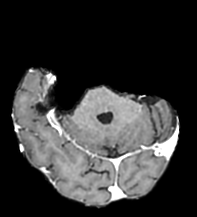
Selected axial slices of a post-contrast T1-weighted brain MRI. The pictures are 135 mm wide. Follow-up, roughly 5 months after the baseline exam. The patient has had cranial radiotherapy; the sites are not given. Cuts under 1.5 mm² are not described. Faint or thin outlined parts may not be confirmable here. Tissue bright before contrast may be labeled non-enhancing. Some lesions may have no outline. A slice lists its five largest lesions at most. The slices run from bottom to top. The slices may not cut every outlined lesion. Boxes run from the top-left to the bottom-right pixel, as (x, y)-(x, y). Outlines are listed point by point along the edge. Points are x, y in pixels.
Slice 1: No lesion marked on this slice.
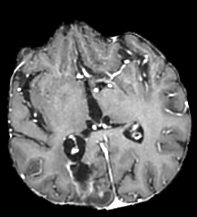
Slice 2: Enhancing tissue at the cavity margin in the right parietal lobe, 28 × 16 mm in three parts, parts at (69, 163) and (76, 184) and (90, 187); enhancement along the surgical cavity in the right parieto-occipital region, 3 mm, (84, 195); enhancing tissue at the cavity margin in the right parieto-occipital region, 4 mm, (101, 193); surgical cavity in the right parieto-occipital region, 25 × 22 mm; (82, 171).
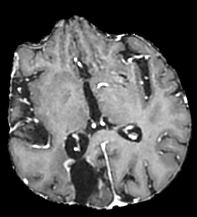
Slice 3: Enhancement along the surgical cavity in the right parietal lobe, 21 × 10 mm in two parts, parts at (65, 164) and (88, 157); enhancing tissue at the cavity margin in the right parieto-occipital region, 7 × 5 mm, (100, 183); surgical cavity in the right parieto-occipital region, 34 × 25 mm; (82, 175).
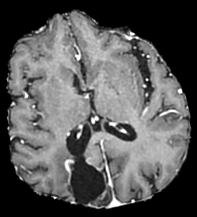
Slice 4: Enhancement along the surgical cavity in the right parietal lobe, 21 × 11 mm in two parts, parts at (67, 162) and (88, 158); surgical cavity in the right parieto-occipital region, 37 × 28 mm; (86, 183).
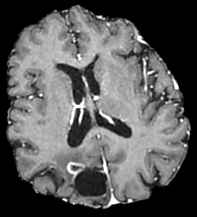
Slice 5: Enhancement along the surgical cavity in the right parietal lobe, 12 mm long and up to 4 mm thick, (74, 173); surgical cavity in the right parieto-occipital region, 32 × 24 mm; (90, 180).
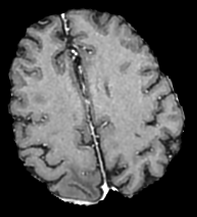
Slice 6: No lesion marked on this slice.
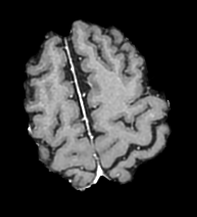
Slice 7: No lesion marked on this slice.
Findings: Surgical cavity in the right parieto-occipital region, 37 × 27 mm, with 1.7 mL of enhancing tissue at its margin.